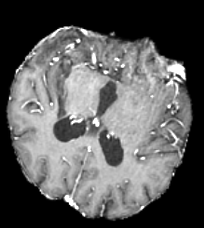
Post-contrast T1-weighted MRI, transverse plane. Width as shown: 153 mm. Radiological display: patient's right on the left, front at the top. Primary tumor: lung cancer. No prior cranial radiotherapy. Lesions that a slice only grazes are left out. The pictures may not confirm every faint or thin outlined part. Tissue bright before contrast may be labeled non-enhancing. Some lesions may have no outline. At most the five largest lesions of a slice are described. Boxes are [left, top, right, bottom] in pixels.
{"cavity": "in the right cerebral hemisphere, 19 × 13 mm; box [59, 53, 75, 77]", "lesion 1": "enhancing tissue at the cavity margin in the right cerebral hemisphere, 6 × 3 mm, faint; box [63, 59, 70, 63]"}